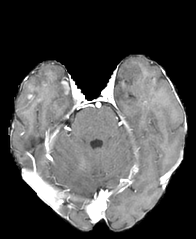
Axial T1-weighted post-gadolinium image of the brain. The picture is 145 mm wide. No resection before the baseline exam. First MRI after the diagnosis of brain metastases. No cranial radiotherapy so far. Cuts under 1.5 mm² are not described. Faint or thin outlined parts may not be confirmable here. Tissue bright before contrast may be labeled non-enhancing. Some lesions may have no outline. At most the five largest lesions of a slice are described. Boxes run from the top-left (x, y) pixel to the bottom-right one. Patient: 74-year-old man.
- Three lesions are outlined on this slice.
- In the right temporal lobe there is an enhancing lesion, 5 × 3 mm. In the picture: box (27, 94) to (33, 99).
- There is an enhancing metastasis in the right temporal lobe, measuring 12 × 6 mm. Location in the picture: box (61, 80) to (70, 95).
- A lesion in the right occipital region measures 4 mm. It barely stands out from the surrounding brain here. In the picture: box (83, 227) to (88, 229).